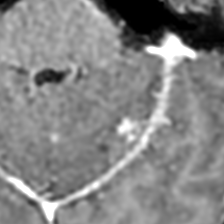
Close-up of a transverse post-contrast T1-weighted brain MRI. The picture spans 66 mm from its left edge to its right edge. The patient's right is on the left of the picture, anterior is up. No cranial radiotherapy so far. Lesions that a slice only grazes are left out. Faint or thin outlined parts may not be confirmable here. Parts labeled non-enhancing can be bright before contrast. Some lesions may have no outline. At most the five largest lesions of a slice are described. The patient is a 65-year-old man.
An enhancing nodule, 4 mm, lies in the cerebellum near the midline. An enhancing metastasis, 8 × 6 mm, lies in the left posterior fossa.